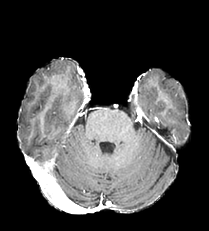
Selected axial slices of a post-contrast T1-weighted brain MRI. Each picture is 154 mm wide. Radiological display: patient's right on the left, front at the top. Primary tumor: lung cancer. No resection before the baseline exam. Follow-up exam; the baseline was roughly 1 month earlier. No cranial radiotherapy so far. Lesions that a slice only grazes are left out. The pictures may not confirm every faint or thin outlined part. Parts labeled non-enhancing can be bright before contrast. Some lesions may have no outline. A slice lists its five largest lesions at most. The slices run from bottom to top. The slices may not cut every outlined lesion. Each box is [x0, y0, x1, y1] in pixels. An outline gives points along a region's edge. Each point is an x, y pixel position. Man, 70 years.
Slice 1: No metastasis recorded here.
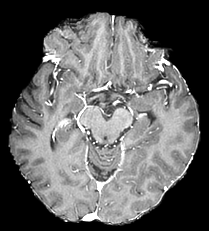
Slice 2: No metastasis recorded here.
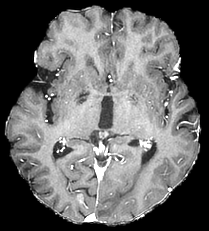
Slice 3: Metastasis in the right occipital lobe, 9 × 7 mm, outline 80,193 83,193 85,197 85,202 81,205 76,199 77,194.
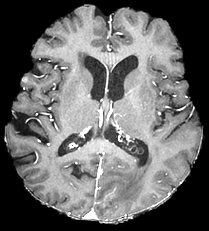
Slice 4: Enhancing nodule in the right frontal lobe, 7 × 5 mm, outline 25,76 29,77 29,82 28,83 21,82 22,78; enhancing metastasis in the left parieto-occipital region, 6 × 4 mm, outline 111,195 116,195 112,199 111,202 109,200.
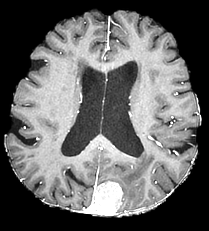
Slice 5: Metastasis in the left parieto-occipital region, 27 × 24 mm, outline 106,181 119,183 124,191 122,206 115,216 96,212 93,205 95,188.
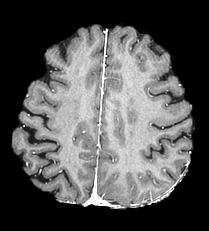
Slice 6: No lesion marked on this slice.
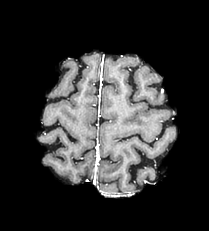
Slice 7: No metastasis recorded here.
{"metastases": "3, total 9.3 mL", "largest by volume": "27 × 24 mm in the left parieto-occipital region"}